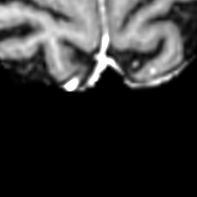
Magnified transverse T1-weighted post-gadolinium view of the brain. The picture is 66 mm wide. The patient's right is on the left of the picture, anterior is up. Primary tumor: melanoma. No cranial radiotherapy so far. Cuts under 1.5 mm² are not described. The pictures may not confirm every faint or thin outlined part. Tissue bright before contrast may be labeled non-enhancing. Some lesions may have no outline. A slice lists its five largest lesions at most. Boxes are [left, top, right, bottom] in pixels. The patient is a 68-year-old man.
An enhancing nodule, 3 mm, lies in the left parietal lobe. Position: box [148, 68, 157, 75].